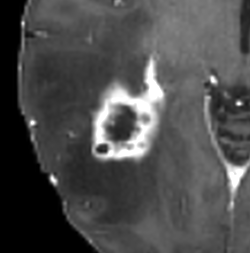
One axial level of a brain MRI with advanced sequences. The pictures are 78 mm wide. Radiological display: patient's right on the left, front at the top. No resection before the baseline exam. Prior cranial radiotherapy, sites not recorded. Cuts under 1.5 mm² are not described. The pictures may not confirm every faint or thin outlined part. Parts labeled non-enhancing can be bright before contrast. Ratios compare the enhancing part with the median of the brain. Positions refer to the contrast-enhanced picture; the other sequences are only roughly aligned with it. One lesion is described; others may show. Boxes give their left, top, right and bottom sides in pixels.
T1-weighted post-gadolinium image.
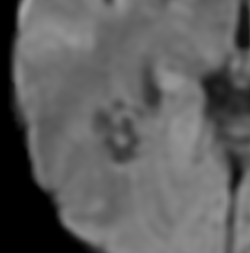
Diffusion-weighted image.
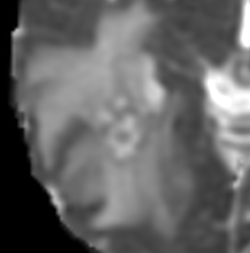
ADC map.
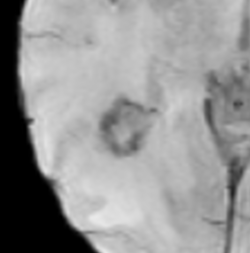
Susceptibility-weighted image.
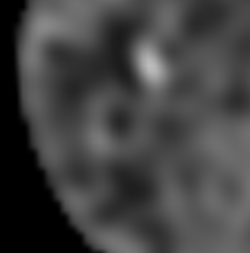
ASL perfusion image.
There is a metastasis in the right cerebral hemisphere, measuring 27 × 26 mm. It is partly non-enhancing. In the picture: box left=91, top=80, right=164, bottom=159. The ADC of the enhancing part is about 1.7 times that of brain. There is no marked susceptibility signal loss in it. The ASL signal of the enhancing part is about 0.9 times that of brain.